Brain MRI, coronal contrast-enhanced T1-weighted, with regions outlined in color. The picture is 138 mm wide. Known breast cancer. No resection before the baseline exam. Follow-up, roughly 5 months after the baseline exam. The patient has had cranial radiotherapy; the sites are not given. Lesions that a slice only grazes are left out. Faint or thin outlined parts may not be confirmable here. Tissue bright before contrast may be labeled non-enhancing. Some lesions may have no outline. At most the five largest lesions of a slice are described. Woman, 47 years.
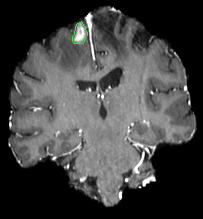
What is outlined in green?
A metastasis in the right frontal lobe measures 15 × 9 mm.